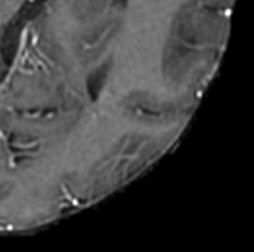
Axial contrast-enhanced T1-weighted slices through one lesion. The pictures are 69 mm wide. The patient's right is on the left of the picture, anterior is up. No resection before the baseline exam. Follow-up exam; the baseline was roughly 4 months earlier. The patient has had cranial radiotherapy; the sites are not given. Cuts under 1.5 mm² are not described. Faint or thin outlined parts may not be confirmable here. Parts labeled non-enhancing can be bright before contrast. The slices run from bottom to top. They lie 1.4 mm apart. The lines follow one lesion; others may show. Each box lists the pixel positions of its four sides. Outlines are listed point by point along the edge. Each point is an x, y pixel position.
Slice 1: the lesion has no outline here.
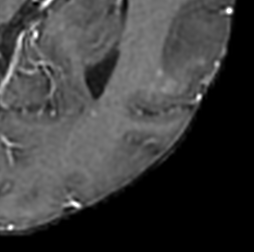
Slice 2: 7 × 5 mm in two parts, faint, parts at outline (160, 69) (161, 75) (157, 76) (156, 71) and outline (170, 75) (177, 85) (172, 92) (162, 95) (161, 87).
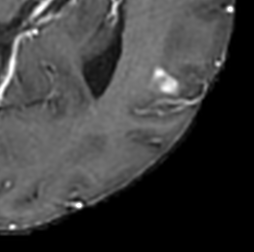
Slice 3: 11 × 8 mm, outline (157, 63) (180, 80) (181, 91) (177, 97) (161, 94) (148, 85).
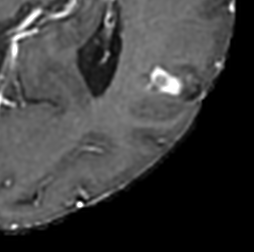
Slice 4: 11 × 10 mm, outline (157, 63) (181, 77) (184, 88) (180, 97) (157, 94) (153, 89) (146, 89) (148, 74).
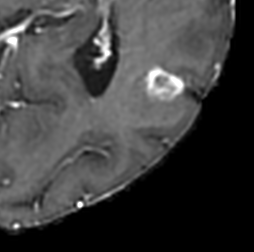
Slice 5: 12 × 10 mm, with a non-enhancing core, outline (154, 62) (181, 77) (187, 89) (180, 97) (159, 103) (156, 97) (148, 96) (144, 78).
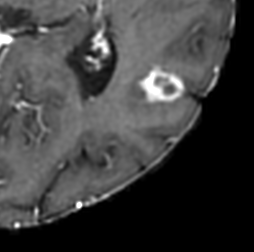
Slice 6: 13 × 10 mm, with a non-enhancing core, outline (156, 66) (173, 71) (187, 85) (178, 102) (145, 100) (145, 94) (137, 82).
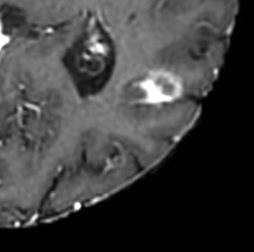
Slice 7: 12 × 11 mm, with a non-enhancing core, outline (157, 68) (167, 68) (181, 77) (184, 93) (180, 99) (156, 105) (143, 101) (145, 94) (139, 83) (149, 71).
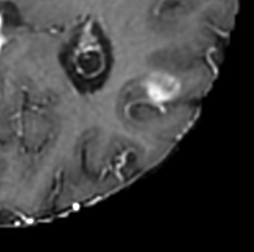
Slice 8: 10 × 9 mm, outline (151, 71) (167, 71) (178, 78) (181, 82) (179, 93) (167, 102) (154, 102) (145, 87) (145, 78).
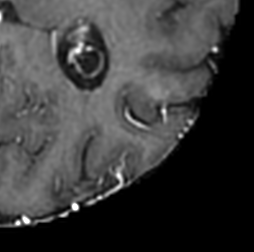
Slice 9: 4 mm, faint, box left=148, top=86, right=161, bottom=98.
The images show a metastatic lesion in the left temporoparietal region. Overall size: 13 × 10 mm axially, 10 mm craniocaudally; volume 0.66 mL. About 9% of the lesion does not enhance.